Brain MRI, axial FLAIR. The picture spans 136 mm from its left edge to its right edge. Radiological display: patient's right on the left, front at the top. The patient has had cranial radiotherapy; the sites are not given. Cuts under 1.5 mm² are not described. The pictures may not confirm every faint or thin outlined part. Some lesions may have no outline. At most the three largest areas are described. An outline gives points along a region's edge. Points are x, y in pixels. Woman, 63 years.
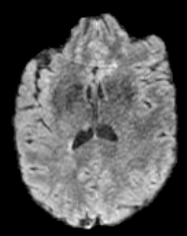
- A lesion of 6 × 5 mm in the left cerebral hemisphere has surrounding bright signal, in keeping with edema, over 17 × 8 mm. Extent of the bright signal: outline (112, 61) (117, 61) (119, 62) (119, 66) (116, 70) (116, 71) (111, 75) (104, 75) (103, 77) (101, 77) (100, 74) (101, 73) (101, 71) (106, 70) (107, 73) (108, 74) (112, 70) (112, 69) (111, 68) (109, 67) (106, 67) (107, 64) (109, 64).